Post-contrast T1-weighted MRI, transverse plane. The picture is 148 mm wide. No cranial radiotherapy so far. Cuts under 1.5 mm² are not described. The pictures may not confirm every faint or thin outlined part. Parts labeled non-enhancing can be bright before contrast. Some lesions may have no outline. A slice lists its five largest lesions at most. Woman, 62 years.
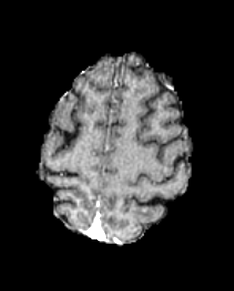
A metastasis in the left parietal lobe measures 5 × 5 mm.